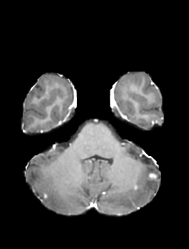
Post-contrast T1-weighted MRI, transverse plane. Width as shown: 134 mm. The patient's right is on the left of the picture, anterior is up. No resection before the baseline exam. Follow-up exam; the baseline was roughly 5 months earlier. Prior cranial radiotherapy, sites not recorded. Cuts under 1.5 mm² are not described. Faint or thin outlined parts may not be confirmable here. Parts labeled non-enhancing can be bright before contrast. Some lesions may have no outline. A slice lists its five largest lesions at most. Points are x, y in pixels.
Three lesions are outlined on this slice. An enhancing metastasis in the right cerebellar hemisphere measures 4 mm. In the picture: (45, 196). There is an enhancing metastasis in the left cerebellar hemisphere, measuring 4 mm. In the picture: (135, 187). A metastasis, 6 × 5 mm, lies in the left cerebellar hemisphere. In the picture: (152, 176).